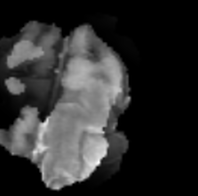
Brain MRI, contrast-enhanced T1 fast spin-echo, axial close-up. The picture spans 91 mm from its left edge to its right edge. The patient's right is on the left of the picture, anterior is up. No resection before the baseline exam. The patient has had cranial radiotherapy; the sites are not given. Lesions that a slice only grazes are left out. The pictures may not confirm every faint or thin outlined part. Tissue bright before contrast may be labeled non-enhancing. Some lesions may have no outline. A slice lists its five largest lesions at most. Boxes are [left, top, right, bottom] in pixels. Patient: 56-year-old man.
A faint lesion, 11 × 9 mm, lies in the left frontal lobe. Location in the picture: box [44, 112, 65, 133].